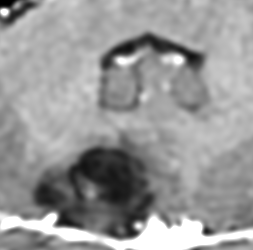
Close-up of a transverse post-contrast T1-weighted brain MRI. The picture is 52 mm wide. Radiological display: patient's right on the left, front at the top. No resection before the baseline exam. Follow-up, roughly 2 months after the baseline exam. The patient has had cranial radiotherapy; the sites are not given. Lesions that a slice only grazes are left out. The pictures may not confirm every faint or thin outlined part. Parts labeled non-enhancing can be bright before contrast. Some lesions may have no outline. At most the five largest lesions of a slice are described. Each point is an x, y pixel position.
{"cavity": "in the right cerebellar hemisphere, 25 × 19 mm; (105, 190)", "lesion 1": "enhancing tissue at the cavity margin in the right cerebellar hemisphere, 3 mm, faint; (90, 190)"}